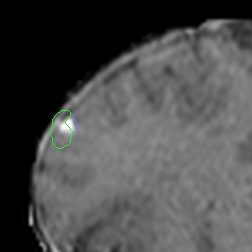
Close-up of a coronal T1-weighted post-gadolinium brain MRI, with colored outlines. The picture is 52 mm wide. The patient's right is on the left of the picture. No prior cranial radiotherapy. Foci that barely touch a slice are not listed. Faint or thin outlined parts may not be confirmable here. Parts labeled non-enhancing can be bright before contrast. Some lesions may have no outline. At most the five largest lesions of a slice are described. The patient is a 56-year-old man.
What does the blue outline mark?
A lesion in the right frontal lobe measures 8 × 5 mm. It has a part labeled non-enhancing.
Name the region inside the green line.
The part labeled non-enhancing, 8 × 5 mm.